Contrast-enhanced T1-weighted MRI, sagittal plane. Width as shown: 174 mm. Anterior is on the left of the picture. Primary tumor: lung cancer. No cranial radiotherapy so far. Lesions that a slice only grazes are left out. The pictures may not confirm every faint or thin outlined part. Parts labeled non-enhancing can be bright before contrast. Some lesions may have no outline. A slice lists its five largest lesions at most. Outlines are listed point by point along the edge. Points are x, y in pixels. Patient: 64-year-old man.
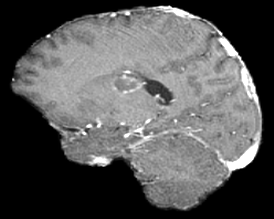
A ring-enhancing metastasis, 19 × 13 mm, lies in the right subinsular region. It is ring-enhancing. Location in the picture: outline 123,75 135,78 135,81 140,83 141,88 123,96 116,94 118,92 111,88 114,84 115,79.